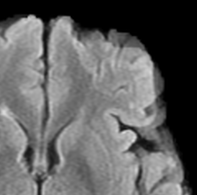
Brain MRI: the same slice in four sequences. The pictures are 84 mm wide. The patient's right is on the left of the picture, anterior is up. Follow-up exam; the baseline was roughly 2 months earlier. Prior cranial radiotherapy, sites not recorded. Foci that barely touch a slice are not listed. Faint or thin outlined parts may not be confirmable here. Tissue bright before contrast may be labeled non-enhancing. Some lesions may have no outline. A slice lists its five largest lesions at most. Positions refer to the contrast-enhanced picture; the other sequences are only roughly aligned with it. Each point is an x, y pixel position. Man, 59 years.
T2 FLAIR image.
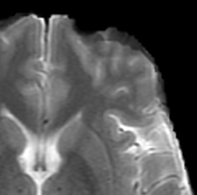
T2-weighted image.
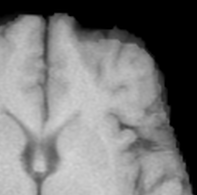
Unenhanced T1-weighted image.
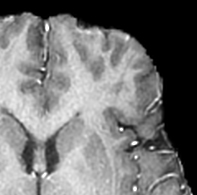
T1-weighted post-gadolinium image.
There is a metastatic lesion in the left frontal lobe, measuring 7 × 2 mm in two parts. Location in the picture: parts at (77, 29) and (88, 31).